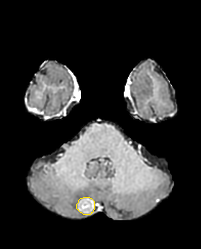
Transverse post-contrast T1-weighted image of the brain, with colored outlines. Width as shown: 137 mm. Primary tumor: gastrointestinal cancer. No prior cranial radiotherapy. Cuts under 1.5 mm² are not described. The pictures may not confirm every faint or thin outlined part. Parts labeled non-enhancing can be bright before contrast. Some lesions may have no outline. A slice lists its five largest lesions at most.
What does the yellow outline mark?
There is a metastatic lesion in the right cerebellar hemisphere, measuring 13 × 12 mm.